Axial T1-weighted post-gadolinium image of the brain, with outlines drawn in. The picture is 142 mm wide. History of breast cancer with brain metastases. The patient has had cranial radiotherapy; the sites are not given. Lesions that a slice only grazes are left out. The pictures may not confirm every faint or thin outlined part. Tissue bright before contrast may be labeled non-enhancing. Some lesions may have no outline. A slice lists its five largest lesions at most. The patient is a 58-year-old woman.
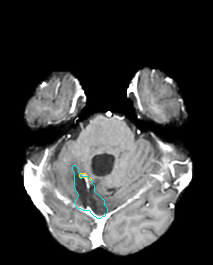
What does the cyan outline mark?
Postoperative cavity in the right posterior fossa, 39 × 18 mm.
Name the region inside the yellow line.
Enhancing tissue at the cavity margin, 5 mm, lies in the right cerebellar hemisphere.